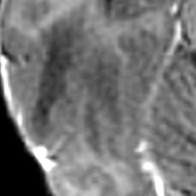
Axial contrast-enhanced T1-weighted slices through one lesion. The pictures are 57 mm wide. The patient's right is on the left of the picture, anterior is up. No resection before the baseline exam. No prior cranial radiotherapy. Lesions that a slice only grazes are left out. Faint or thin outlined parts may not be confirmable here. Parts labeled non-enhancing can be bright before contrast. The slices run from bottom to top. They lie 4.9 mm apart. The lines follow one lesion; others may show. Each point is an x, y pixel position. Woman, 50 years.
Slice 1: the lesion has no outline here.
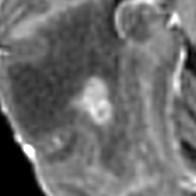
Slice 2: 14 × 9 mm, (94, 101).
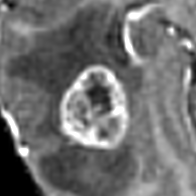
Slice 3: 26 × 22 mm, with a non-enhancing core, (94, 112).
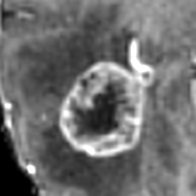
Slice 4: 29 × 25 mm, with a non-enhancing core, (101, 116).
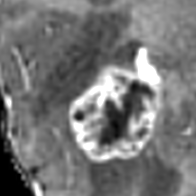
Slice 5: 32 × 27 mm, with a non-enhancing core, (113, 119).
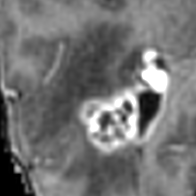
Slice 6: 27 × 21 mm, with a non-enhancing core, (129, 115).
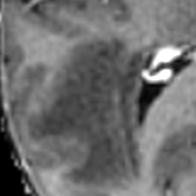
Slice 7: the lesion has no outline here.
- There is a ring-enhancing lesion in the right cerebral hemisphere.
- It measures 32 × 27 mm in the axial plane and 25 mm in total height, with a volume of 9.8 mL.
- The non-enhancing core makes up 40% of its volume.